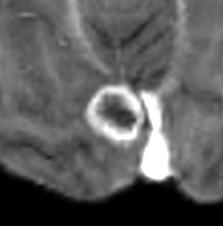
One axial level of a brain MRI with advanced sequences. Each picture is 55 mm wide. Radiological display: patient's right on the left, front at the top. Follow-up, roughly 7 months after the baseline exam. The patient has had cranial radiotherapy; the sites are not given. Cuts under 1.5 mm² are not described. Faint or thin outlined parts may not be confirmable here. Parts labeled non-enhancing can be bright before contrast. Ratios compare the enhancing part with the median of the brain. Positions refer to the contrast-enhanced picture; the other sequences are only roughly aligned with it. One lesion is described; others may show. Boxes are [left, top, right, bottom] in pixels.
Contrast-enhanced T1-weighted image.
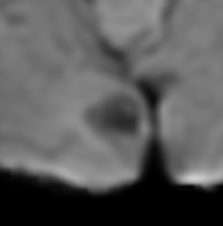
Diffusion-weighted image.
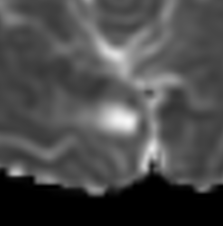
ADC map.
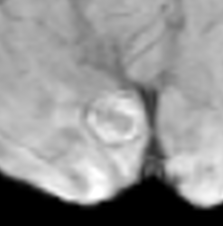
Susceptibility-weighted image.
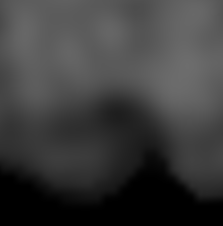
ASL perfusion image.
A metastasis near the tentorium on the right measures 16 × 14 mm. A rim of enhancement surrounds a non-enhancing core. Location in the picture: box [85, 84, 145, 142]. The ADC of the enhancing part is about 1.2 times that of brain. There is no marked susceptibility signal loss in it. The ASL signal of the enhancing part is about 0.7 times that of brain.